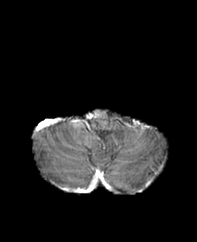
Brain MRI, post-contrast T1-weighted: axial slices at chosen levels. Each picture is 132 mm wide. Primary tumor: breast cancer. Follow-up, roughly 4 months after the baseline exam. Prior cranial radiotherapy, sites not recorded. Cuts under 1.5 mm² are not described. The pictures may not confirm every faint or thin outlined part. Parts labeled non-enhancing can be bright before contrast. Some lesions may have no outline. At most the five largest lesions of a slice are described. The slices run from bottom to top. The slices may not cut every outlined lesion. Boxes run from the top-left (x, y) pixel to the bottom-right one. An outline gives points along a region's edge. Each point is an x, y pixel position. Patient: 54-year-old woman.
Slice 1: No metastasis recorded here.
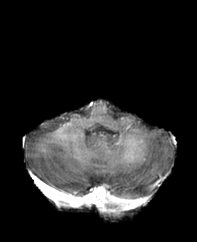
Slice 2: No metastasis recorded here.
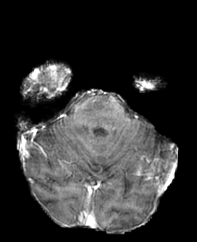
Slice 3: No metastasis is outlined at this level.
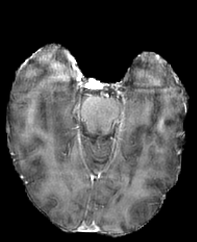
Slice 4: No metastasis recorded here.
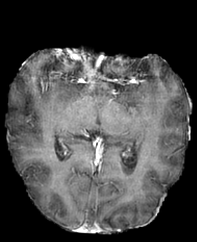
Slice 5: No metastasis recorded here.
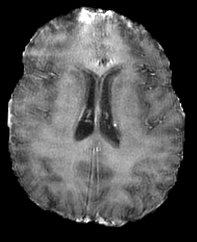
Slice 6: Thin, surface-based enhancing metastasis over the right temporoparietal region, 27 mm long and up to 4 mm thick.
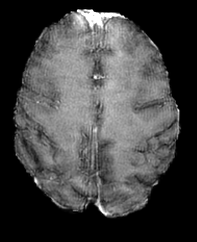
Slice 7: Poorly enhancing lesion in the right parietal region, 2 mm, box (18, 157) to (21, 159); thin, surface-based enhancing metastasis over the right frontoparietal region, 16 mm from end to end in three parts; sheet-like enhancing lesion over the left frontal region, 17 mm from end to end in two parts; sheet-like enhancing lesion over the left frontal region, 21 mm long and up to 3 mm thick.
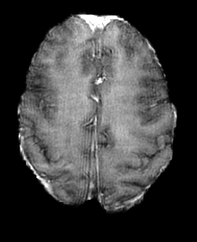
Slice 8: Plaque-like enhancing deposit over the right frontoparietal region, 55 mm from end to end in two parts; plaque-like enhancing deposit over the left frontal region, 22 mm long and up to 3 mm thick; plaque-like enhancing deposit over the left frontal region, 21 mm long and up to 3 mm thick.
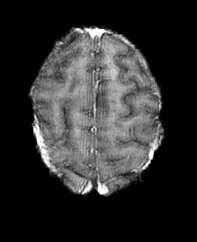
Slice 9: Thin, surface-based enhancing metastasis over the right frontoparietal region, 41 mm long and up to 5 mm thick; plaque-like enhancing deposit over the left frontal region, 54 mm long and up to 5 mm thick.
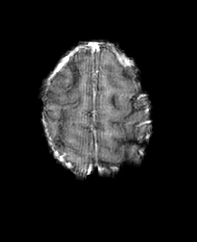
Slice 10: Sheet-like enhancing lesion over the right frontoparietal region, 37 mm from end to end in three parts; sheet-like enhancing lesion over the right frontal region, 31 × 5 mm; sheet-like enhancing lesion over the left frontal region, 22 × 8 mm.
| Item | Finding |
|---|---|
| Metastases | 6, total 7.0 mL |
| Largest by volume | 55 × 10 mm over the right frontoparietal region |